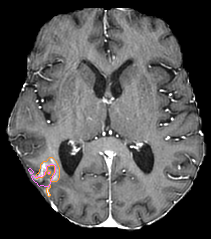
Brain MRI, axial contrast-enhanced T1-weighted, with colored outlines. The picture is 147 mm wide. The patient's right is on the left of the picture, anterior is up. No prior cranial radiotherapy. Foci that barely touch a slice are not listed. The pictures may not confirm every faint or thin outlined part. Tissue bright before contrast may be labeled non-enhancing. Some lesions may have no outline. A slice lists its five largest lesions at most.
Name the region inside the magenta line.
Postoperative cavity in the right cerebral hemisphere, 18 × 12 mm.
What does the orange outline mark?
There is enhancing tissue at the cavity margin in the right cerebral hemisphere, measuring 27 × 16 mm in three parts.